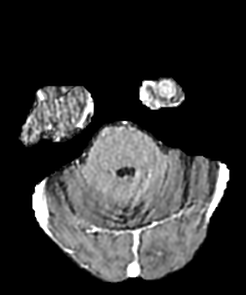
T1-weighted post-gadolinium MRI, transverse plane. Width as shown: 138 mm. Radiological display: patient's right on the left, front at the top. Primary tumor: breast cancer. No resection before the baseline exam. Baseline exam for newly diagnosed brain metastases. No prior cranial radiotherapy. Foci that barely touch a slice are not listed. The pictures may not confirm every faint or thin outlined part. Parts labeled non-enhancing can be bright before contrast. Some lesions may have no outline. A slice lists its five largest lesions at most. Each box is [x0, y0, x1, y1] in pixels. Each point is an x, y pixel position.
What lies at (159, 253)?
An enhancing nodule, 4 mm, lies near the tentorium on the left.
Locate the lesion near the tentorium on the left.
Box [157, 251, 162, 257].